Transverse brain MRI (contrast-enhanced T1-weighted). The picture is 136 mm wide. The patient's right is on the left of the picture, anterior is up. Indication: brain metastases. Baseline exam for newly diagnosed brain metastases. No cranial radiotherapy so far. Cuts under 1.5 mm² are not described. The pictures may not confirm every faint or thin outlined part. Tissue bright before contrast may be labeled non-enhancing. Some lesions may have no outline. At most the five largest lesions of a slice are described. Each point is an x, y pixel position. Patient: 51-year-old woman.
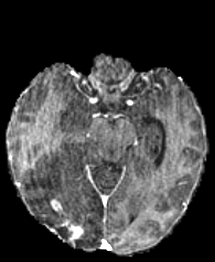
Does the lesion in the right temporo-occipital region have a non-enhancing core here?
No non-enhancing core is outlined in it.
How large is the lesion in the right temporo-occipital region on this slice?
About 10 × 6 mm.